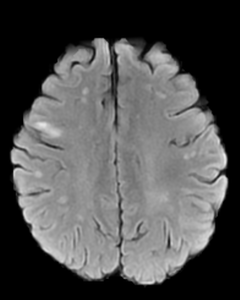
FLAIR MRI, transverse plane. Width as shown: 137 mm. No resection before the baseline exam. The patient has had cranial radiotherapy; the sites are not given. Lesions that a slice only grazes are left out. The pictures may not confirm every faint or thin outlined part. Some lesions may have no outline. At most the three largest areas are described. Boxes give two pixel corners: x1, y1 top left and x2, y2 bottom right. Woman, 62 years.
Findings: An area of bright signal 18 × 10 mm across, edema or treatment change, touches no outlined lesion on this slice. Extent of the bright signal: box x1=32 y1=121 x2=62 y2=138.